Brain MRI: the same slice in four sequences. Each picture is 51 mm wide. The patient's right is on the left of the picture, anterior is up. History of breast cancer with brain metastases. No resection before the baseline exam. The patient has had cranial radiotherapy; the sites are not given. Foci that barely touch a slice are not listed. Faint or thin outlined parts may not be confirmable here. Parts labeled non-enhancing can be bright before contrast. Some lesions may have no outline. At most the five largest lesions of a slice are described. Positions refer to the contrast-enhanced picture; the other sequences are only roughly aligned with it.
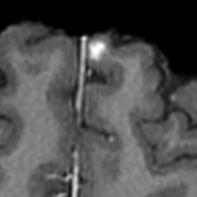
Post-contrast T1-weighted image.
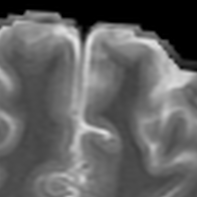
T2-weighted image.
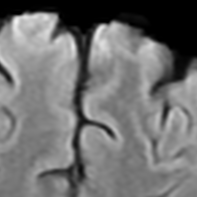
T2 FLAIR image.
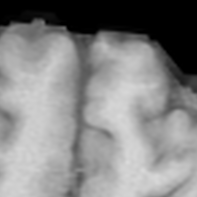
Unenhanced T1-weighted image.
- There is an enhancing nodule in the paramedian frontal region, measuring 7 × 5 mm.